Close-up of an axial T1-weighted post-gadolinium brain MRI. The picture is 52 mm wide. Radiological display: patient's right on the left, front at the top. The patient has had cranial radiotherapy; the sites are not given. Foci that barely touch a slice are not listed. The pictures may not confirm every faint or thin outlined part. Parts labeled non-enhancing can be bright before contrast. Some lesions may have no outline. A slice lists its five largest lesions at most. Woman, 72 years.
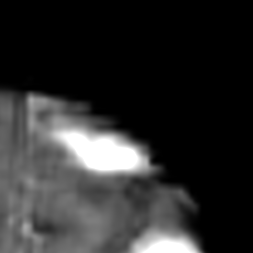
An enhancing lesion in the left frontal lobe measures 27 × 11 mm. An enhancing lesion, 15 × 6 mm in the part shown, lies in the left frontal lobe.